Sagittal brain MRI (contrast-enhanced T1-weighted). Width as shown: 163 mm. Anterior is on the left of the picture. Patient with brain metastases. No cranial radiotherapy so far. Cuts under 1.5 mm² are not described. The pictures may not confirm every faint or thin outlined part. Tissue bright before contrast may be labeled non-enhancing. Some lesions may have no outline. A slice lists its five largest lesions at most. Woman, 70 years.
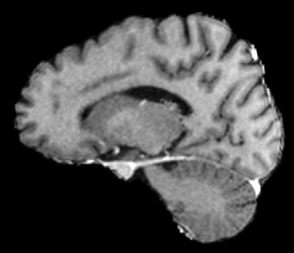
- A thin, surface-based enhancing metastasis, 19 × 11 mm, lies over the left temporal region.